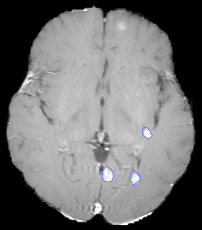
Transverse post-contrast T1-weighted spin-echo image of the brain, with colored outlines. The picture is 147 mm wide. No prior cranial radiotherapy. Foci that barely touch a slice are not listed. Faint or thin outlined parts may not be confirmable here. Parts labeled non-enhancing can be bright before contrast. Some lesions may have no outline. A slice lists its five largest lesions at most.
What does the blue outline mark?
An enhancing nodule, 12 × 8 mm, lies in the left parieto-occipital region. An enhancing metastasis in the left parieto-occipital region measures 9 × 7 mm. In the left cerebral hemisphere there is an enhancing metastasis, 8 × 6 mm.